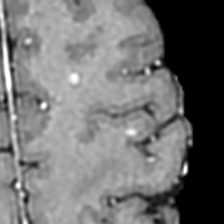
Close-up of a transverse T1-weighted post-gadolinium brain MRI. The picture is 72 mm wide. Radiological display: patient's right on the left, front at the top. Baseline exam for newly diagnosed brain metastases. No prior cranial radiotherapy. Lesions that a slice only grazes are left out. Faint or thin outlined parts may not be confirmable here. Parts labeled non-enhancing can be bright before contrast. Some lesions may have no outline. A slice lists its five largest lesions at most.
Findings: There is a metastasis in the left frontal lobe, measuring 4 mm. In the left frontoparietal region there is a metastasis, 4 mm.
Impression: Multiple brain metastases.